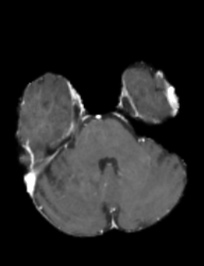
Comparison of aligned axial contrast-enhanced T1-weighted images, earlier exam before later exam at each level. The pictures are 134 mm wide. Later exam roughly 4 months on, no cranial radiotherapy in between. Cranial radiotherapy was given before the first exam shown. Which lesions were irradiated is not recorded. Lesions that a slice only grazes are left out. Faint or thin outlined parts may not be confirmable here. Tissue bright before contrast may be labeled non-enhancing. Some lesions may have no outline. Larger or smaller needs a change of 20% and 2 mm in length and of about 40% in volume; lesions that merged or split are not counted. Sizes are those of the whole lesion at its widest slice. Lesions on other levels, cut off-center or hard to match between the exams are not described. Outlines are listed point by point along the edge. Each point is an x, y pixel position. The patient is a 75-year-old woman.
Level 1, earlier: lesion over the left temporal region, 26 mm, outline 164,82 167,82 169,86 173,88 173,93 180,99 180,102 178,102 180,103 180,109 175,117 173,117 173,113 175,112 175,111 170,105 169,100 167,99.
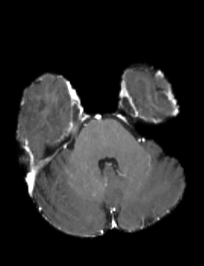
Level 1, later: the lesion over the left temporal region has shrunk from 26 to 16 mm, outline 171,84 171,88 173,89 172,90 173,91 174,96 178,99 178,104 179,107 174,107 174,106 172,104 171,104 170,100 167,98 167,90 168,89 168,87 170,86.
Findings: Outlined metastases on the whole exam: one earlier, one now. Their volume is 0.48 mL, previously 1.1 mL. Among the lesions described: one smaller.
Impression: Smaller lesion over the left temporal region.